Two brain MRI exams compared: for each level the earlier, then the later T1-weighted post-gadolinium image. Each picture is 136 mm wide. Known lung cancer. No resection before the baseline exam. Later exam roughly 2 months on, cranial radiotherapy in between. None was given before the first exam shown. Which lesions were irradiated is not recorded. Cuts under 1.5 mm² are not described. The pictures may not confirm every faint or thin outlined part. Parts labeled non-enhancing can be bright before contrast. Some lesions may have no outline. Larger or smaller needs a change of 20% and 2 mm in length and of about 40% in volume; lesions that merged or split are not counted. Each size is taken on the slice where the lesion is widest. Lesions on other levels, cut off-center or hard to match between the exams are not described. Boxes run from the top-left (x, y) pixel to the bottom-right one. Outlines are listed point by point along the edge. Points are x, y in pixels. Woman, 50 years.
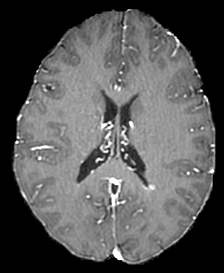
Level 1, earlier: lesion in the left cerebral hemisphere, 5 mm, outline 149,184 154,184 155,190 149,189 148,188.
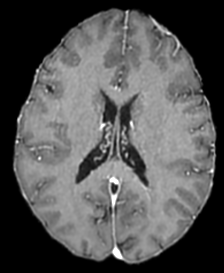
Level 1, later: the lesion in the left cerebral hemisphere is no longer outlined (previously 5 mm).
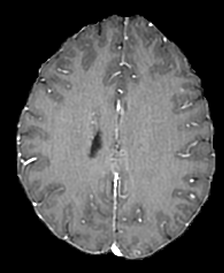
Level 2, earlier: lesion in the left parieto-occipital region, 6 mm, faint, outline 133,250 140,250 140,258 134,257; lesion near the midline, 5 mm, faint, outline 123,147 129,154 121,157 120,150.
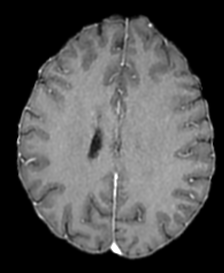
Level 2, later: the lesion in the left parieto-occipital region is not outlined any more (6 mm before); the lesion near the midline is no longer outlined (previously 5 mm).
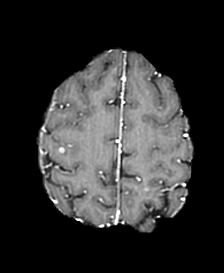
Level 3, earlier: lesion in the right frontoparietal region, 5 mm, outline 60,146 66,149 64,155 59,152; lesion in the left parietal lobe, 4 mm, box (144, 188) to (148, 191).
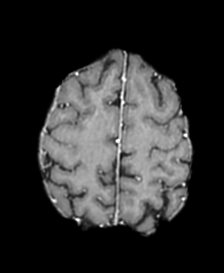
Level 3, later: the lesion in the right frontoparietal region is not outlined any more (5 mm before); the lesion in the left parietal lobe is not outlined any more (4 mm before).
Findings: Among the lesions described: five no longer outlined.